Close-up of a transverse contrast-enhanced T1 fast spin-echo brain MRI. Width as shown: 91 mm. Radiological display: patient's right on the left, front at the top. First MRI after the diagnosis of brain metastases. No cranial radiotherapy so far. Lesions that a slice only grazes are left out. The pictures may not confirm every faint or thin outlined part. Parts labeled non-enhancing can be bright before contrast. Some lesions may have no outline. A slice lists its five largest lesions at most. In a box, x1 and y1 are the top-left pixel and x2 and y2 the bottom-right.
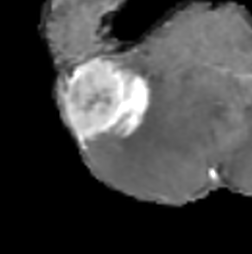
An enhancing metastasis near the tentorium on the right measures 33 × 28 mm. It has a non-enhancing center. Position: box x1=65 y1=57 x2=135 y2=146.